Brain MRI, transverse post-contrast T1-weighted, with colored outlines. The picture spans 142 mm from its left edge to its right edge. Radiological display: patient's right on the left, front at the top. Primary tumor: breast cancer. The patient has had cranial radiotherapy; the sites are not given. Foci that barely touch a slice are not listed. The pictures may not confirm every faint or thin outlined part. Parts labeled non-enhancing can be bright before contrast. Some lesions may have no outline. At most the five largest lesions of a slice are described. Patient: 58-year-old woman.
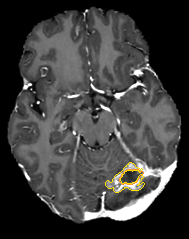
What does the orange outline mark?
Postoperative cavity near the tentorium on the left, 19 × 11 mm.
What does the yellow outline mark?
Near the tentorium on the left there is enhancement along the surgical cavity, 30 mm long and up to 8 mm thick.